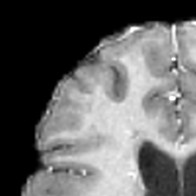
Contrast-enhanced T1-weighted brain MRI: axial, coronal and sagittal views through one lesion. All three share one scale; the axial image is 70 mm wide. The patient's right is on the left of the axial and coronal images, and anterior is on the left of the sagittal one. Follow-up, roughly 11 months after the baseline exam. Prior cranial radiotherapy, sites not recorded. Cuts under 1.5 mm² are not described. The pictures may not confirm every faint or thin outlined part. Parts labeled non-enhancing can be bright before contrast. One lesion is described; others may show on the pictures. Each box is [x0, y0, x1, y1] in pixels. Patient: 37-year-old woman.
Axial: 5 × 3 mm in two parts, faint, parts at box [126, 131, 133, 137] and box [131, 138, 137, 143].
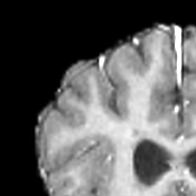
Coronal: 5 mm, faint, box [125, 129, 135, 140].
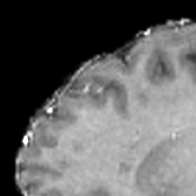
Sagittal: 5 mm in three parts, faint, parts at box [133, 131, 137, 135] and box [133, 136, 138, 141] and box [138, 129, 143, 135].
There is a metastasis in the right cerebral hemisphere. Overall size: 5 × 3 mm axially, 4 mm craniocaudally; volume 0.02 mL.